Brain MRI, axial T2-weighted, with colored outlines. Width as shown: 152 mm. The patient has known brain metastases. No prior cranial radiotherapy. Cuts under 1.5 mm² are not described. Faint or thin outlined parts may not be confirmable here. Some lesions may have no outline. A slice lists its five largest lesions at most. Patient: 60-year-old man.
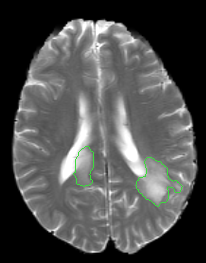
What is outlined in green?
Edema, covering 9.0 cm² of this slice.